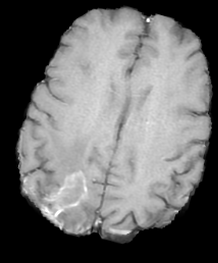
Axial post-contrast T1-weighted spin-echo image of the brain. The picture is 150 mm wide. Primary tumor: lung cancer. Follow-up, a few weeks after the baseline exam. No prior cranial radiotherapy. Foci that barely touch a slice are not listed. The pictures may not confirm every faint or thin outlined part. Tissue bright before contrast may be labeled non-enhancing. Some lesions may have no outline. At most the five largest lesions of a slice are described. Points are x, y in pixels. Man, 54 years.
There is a surgical cavity in the right parietal lobe, 31 × 21 mm on this slice. Position: parts at (73, 187) and (55, 208). In the right parietal lobe there is enhancement along the surgical cavity, 27 × 13 mm in two parts. It is faint on this slice. Position: parts at (49, 202) and (79, 200). In the right parietal lobe there is enhancing tissue at the cavity margin, 2 mm. Its enhancement is faint at this level. Position: (86, 185).